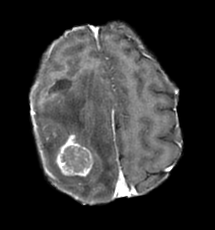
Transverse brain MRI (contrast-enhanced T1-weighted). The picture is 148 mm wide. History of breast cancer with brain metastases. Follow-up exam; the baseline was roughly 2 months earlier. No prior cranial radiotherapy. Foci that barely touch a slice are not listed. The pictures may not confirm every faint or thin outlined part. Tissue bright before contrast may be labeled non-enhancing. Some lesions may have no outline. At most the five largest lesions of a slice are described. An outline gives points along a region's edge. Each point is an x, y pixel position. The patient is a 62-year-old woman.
There is a surgical cavity in the right frontal lobe, 21 × 11 mm on this slice. Position: outline 61,77 67,77 68,79 71,79 72,86 62,94 55,93 51,97 47,97 48,88 55,83 56,79 60,79. There is enhancement along the surgical cavity in the right frontal lobe, measuring 20 × 13 mm. It barely stands out from the surrounding brain here. Position: outline 53,82 55,82 55,84 53,86 52,86 50,88 48,88 43,92 44,93 48,92 48,95 47,96 48,97 51,96 53,93 59,93 60,94 55,101 53,102 50,102 49,101 46,102 43,105 43,107 41,108 38,103 39,102 39,97 40,95 42,94 41,91 45,87 47,87. There is an enhancing metastasis in the right frontoparietal region, measuring 33 × 27 mm. In the picture: outline 69,133 76,133 77,140 94,154 93,169 86,178 63,177 56,165 56,153.